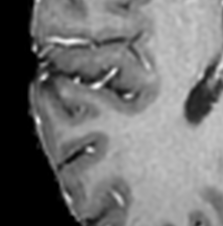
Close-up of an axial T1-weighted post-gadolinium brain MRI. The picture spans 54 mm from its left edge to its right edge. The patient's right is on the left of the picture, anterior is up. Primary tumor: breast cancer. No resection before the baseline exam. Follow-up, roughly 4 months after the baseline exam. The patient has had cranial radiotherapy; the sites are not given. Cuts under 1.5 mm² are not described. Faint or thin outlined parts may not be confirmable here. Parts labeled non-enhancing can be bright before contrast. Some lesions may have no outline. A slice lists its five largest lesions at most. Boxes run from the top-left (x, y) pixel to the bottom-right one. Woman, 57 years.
A metastasis in the right temporoparietal region measures 2 mm. Position: box (61, 87) to (69, 97). In the right cerebral hemisphere there is a poorly enhancing lesion, 2 mm. Location in the picture: box (148, 74) to (155, 80).